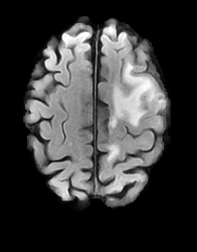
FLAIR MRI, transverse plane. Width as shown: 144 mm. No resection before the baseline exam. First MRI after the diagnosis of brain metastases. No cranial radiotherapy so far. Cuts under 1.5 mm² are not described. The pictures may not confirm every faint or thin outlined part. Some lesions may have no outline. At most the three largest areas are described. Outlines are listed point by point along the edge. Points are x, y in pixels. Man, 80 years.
A lesion of 43 × 13 mm over the left frontal region has surrounding bright signal, in keeping with edema, over 47 × 36 mm. Extent of the bright signal: outline 128,63 131,63 134,67 134,75 151,77 155,81 158,90 161,94 151,101 151,107 158,112 154,112 146,106 145,107 148,112 140,120 139,126 135,127 124,117 116,119 114,115 114,103 112,100 112,93 115,86 118,86 127,95 132,90 132,87 124,81 124,71.